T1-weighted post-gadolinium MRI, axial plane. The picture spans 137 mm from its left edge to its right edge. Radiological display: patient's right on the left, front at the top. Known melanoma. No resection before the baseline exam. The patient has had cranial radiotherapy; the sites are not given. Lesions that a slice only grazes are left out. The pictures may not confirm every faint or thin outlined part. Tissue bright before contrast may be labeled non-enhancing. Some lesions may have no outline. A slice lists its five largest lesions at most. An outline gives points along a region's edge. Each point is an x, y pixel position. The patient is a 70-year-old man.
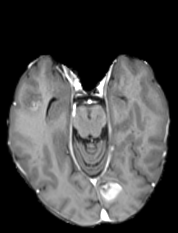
Two lesions are outlined on this slice. In the right temporal lobe there is a metastasis, 24 × 15 mm. It has a part labeled non-enhancing. In the picture: outline (39, 83) (44, 91) (44, 102) (40, 110) (36, 114) (32, 114) (30, 112) (26, 112) (24, 110) (24, 106) (28, 101) (33, 101) (35, 99) (36, 97) (35, 86). A metastasis, 20 × 17 mm, lies near the tentorium on the left. It has a part labeled non-enhancing. Position: outline (105, 181) (117, 182) (123, 186) (123, 193) (118, 200) (111, 203) (102, 201) (98, 187).